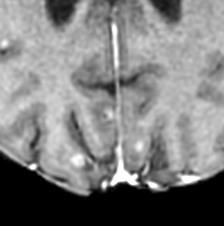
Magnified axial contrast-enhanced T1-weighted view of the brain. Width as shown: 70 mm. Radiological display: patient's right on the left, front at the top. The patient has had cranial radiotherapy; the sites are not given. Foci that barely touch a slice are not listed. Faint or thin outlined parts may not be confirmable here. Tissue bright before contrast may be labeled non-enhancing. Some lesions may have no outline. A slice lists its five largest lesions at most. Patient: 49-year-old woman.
An enhancing nodule, 2 mm in the part shown, lies in the right parietal lobe. There is a metastasis in the right parieto-occipital region, measuring 5 × 5 mm. In the paramedian parietal region there is an enhancing nodule, 4 mm. There is an enhancing metastasis in the paramedian parieto-occipital region, measuring 3 mm.